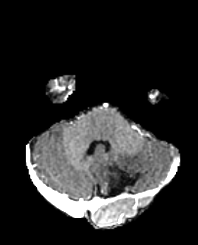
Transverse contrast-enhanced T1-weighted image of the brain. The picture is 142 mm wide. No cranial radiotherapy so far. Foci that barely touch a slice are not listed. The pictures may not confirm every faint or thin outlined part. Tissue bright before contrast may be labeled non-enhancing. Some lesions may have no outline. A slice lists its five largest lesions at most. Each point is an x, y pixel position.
Postoperative cavity in the left cerebellar hemisphere, 27 × 22 mm. Position: (118, 186).